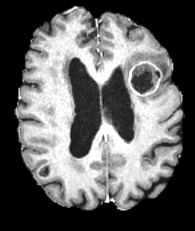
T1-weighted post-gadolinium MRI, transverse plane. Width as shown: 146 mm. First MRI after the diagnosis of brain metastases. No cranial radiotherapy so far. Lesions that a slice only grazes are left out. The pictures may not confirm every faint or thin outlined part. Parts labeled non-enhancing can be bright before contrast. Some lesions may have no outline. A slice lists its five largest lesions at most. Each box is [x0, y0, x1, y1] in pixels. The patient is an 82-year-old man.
Findings: Two metastases lie at this level. A ring-enhancing metastasis in the right parietal lobe measures 14 × 13 mm. It enhances as a rim around a non-enhancing center. Location in the picture: box [37, 162, 53, 180]. In the left frontal lobe there is a largely non-enhancing metastasis, 28 × 26 mm. It is ring-enhancing. Location in the picture: box [128, 61, 162, 97].
Impression: Multiple brain metastases.